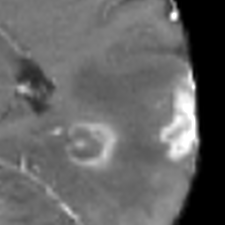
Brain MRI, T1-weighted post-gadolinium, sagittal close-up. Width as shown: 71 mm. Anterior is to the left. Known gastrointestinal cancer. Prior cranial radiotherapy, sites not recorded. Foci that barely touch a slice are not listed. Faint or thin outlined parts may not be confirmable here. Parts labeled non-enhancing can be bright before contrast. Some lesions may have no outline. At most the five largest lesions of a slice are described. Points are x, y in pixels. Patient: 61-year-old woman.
{"lesion 1": "enhancing lesion in the right parieto-occipital region, 46 × 28 mm in two parts, with a part labeled non-enhancing; parts at (92, 146) and (181, 137)"}